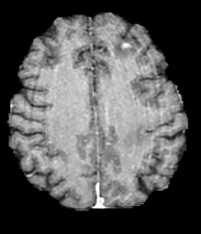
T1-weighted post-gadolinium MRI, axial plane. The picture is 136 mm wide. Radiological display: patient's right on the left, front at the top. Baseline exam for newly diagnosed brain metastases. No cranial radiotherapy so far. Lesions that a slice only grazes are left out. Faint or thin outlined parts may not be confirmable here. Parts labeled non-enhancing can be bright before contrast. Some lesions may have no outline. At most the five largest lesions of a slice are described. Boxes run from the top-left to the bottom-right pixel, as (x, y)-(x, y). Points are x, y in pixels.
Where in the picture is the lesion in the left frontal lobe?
Box (121, 41)-(132, 50).
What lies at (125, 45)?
In the left frontal lobe there is a metastasis, 8 × 6 mm.
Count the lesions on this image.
One: 8 × 6 mm in the left frontal lobe.